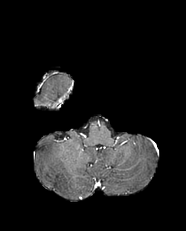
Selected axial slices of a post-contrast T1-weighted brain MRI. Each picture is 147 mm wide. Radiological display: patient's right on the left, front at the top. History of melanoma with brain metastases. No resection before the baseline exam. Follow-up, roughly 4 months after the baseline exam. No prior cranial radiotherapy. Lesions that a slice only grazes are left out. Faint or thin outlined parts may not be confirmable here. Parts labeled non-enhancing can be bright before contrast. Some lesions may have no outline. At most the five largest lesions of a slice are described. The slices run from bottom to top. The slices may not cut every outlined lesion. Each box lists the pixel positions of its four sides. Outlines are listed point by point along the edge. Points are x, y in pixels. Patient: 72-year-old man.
Slice 1: No lesion marked on this slice.
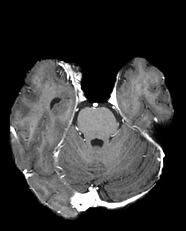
Slice 2: No metastasis recorded here.
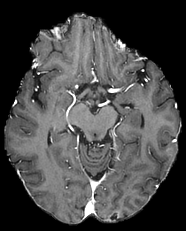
Slice 3: Enhancing lesion in the left occipital lobe, 12 × 7 mm in three parts, parts at (108, 219) and (114, 219) and (115, 211).
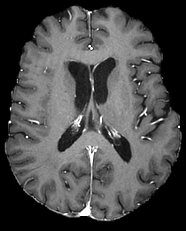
Slice 4: No metastasis recorded here.
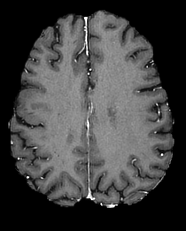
Slice 5: No lesion marked on this slice.
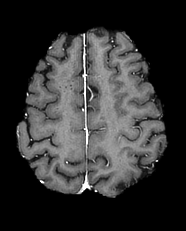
Slice 6: Enhancing lesion in the paramedian frontoparietal region, 10 × 2 mm, (87, 130).
- Number of metastases: two; total tumor volume 0.34 mL.
- The largest by volume, 12 × 7 mm, is in the left occipital lobe.